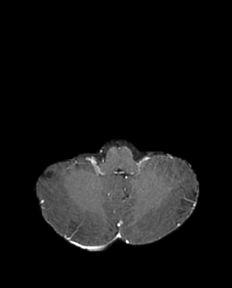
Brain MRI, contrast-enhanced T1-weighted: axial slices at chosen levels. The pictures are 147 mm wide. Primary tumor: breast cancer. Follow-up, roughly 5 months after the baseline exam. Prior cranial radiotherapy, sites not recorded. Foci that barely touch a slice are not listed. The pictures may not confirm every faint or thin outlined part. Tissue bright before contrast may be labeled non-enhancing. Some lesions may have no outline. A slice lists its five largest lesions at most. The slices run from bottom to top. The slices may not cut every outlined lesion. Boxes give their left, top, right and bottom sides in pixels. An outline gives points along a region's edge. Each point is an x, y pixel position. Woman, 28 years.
Slice 1: No lesion marked on this slice.
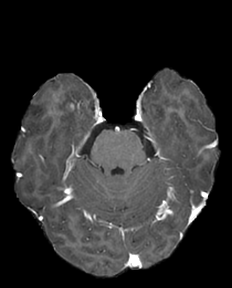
Slice 2: No metastasis recorded here.
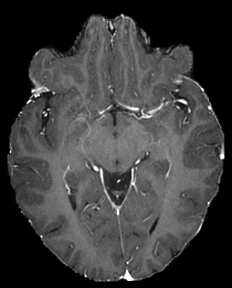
Slice 3: No metastasis is outlined at this level.
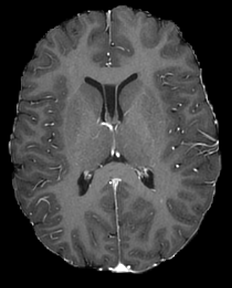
Slice 4: No metastasis recorded here.
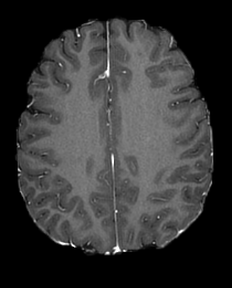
Slice 5: No metastasis recorded here.
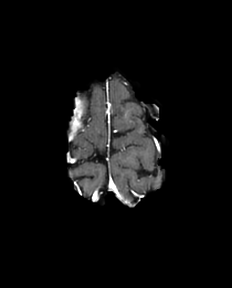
Slice 6: Plaque-like enhancing deposit over the right frontal region, 30 × 10 mm.
Findings: One metastasis of 30 × 10 mm (1.1 mL) lies over the right frontal region.